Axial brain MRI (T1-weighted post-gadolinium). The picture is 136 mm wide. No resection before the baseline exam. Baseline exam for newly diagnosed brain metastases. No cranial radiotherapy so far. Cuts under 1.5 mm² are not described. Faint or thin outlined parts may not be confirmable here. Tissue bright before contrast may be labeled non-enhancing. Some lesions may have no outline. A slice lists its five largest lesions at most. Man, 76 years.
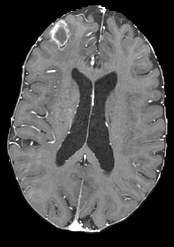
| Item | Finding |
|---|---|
| Lesion 1 | metastatic lesion in the right frontal lobe, 24 × 18 mm, with a part labeled non-enhancing |